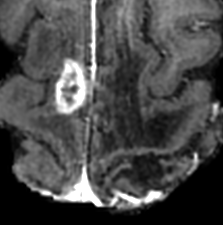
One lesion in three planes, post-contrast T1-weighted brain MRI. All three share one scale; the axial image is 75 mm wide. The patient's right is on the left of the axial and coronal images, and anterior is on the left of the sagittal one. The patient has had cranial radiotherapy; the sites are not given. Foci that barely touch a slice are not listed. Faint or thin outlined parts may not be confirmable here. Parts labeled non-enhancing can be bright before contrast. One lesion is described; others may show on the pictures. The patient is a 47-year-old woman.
Axial: 20 × 13 mm.
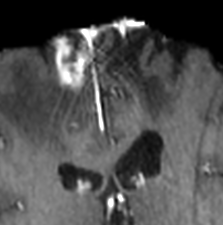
Coronal: 21 × 14 mm.
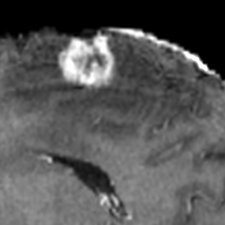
Sagittal: 22 × 20 mm.
Findings: The images show a metastatic lesion in the right frontal lobe. Overall size: 20 × 13 mm axially, 20 mm craniocaudally; volume 2.4 mL. About 12% of the lesion does not enhance.